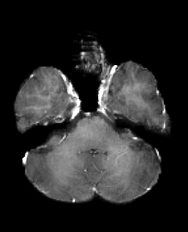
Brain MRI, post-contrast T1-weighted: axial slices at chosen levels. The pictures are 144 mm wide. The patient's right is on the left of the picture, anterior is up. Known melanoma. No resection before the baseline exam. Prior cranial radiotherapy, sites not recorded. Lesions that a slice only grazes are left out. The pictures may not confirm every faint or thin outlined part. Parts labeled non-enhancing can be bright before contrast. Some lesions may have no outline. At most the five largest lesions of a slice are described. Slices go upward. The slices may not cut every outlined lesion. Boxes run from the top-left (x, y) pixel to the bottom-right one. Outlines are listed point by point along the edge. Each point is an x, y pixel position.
Slice 1: No lesion marked on this slice.
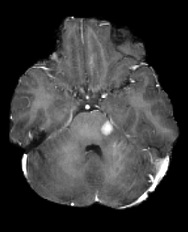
Slice 2: Enhancing metastasis in the left side of the brainstem, 12 × 10 mm.
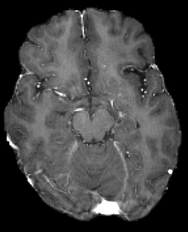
Slice 3: No metastasis recorded here.
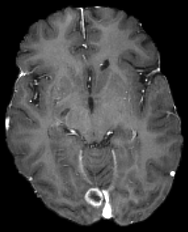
Slice 4: Enhancing lesion near the tentorium on the right, 16 × 15 mm.
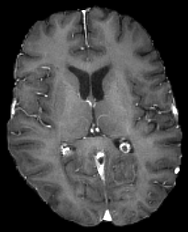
Slice 5: No lesion marked on this slice.
- The exam shows two outlined metastases, 2.2 mL in all.
- The largest by volume, 16 × 15 mm, is near the tentorium on the right.